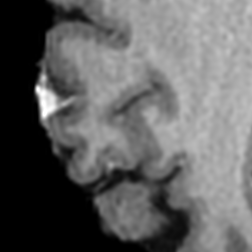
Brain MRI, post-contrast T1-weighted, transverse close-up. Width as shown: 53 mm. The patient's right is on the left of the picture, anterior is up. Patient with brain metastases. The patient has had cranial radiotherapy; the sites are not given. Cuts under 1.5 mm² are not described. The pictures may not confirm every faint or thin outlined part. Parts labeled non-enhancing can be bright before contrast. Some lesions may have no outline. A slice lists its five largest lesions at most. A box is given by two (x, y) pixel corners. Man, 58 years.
An enhancing metastasis, 9 × 5 mm, lies at the surface of the right parietal region. Location in the picture: box (35, 80)-(59, 121).